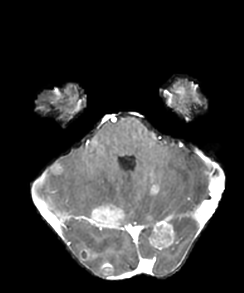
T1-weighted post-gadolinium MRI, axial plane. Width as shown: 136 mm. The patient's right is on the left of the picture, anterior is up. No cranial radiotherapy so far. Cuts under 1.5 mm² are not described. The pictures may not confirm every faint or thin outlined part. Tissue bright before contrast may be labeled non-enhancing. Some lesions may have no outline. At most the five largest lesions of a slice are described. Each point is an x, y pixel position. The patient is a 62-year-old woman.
In the right posterior fossa there is an enhancing lesion, 9 × 8 mm. Position: (57, 169). A centrally non-enhancing metastasis, 10 × 5 mm in two parts, lies near the tentorium on the right. A rim of enhancement surrounds a non-enhancing core. In the picture: parts at (84, 255) and (94, 255). An enhancing metastasis, 22 × 14 mm, lies in the right cerebellar hemisphere. Location in the picture: (107, 214). A lesion in the right occipital lobe measures 7 × 6 mm. It has a part labeled non-enhancing. Position: (107, 267). An enhancing mass near the tentorium on the left measures 24 × 17 mm. In the picture: (163, 236).